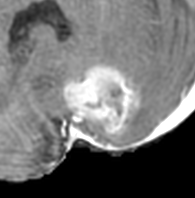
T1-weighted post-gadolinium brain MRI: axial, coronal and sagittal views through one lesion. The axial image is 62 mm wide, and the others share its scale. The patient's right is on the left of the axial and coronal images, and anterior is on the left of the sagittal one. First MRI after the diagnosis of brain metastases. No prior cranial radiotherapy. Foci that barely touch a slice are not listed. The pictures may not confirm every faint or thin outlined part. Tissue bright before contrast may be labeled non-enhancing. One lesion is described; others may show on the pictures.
Axial: 26 × 24 mm.
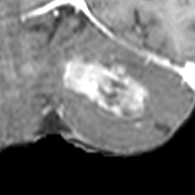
Coronal: 31 × 19 mm.
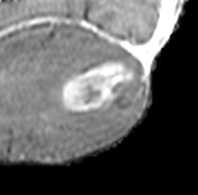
Sagittal: 24 × 18 mm.
There is a metastasis in the left cerebellar hemisphere. Overall size: 26 × 24 mm axially, 24 mm craniocaudally; volume 5.1 mL. The part labeled non-enhancing makes up 62% of its volume.